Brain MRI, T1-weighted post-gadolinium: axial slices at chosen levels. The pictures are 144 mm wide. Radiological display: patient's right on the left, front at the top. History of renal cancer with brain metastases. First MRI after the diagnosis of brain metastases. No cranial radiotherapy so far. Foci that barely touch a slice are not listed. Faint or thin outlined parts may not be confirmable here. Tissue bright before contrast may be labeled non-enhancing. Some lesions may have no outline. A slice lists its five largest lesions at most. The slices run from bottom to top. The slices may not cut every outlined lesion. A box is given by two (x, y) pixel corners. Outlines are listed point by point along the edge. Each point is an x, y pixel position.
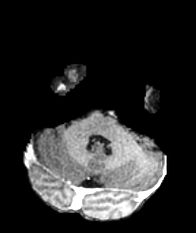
Slice 1: No metastasis is outlined at this level.
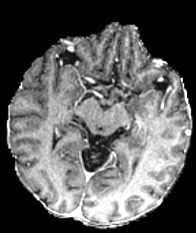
Slice 2: Plaque-like enhancing deposit over the right temporal region, 20 mm long and up to 3 mm thick, (8, 121).
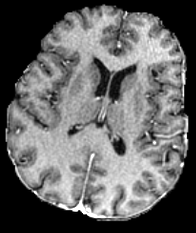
Slice 3: No metastasis is outlined at this level.
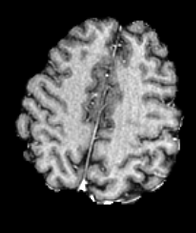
Slice 4: No metastasis is outlined at this level.
One metastasis of 20 × 2 mm (0.80 mL) lies over the right temporal region.